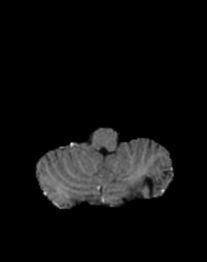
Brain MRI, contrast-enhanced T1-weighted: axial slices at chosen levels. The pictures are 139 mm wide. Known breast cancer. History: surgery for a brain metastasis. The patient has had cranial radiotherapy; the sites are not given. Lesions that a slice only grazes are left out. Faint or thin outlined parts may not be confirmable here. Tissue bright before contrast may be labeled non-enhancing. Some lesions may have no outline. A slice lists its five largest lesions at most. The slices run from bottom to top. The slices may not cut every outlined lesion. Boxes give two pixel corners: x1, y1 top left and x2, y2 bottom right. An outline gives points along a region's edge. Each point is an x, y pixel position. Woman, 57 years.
Slice 1: Surgical cavity in the right posterior fossa, 12 × 10 mm; surgical cavity in the left cerebellar hemisphere, 14 × 8 mm.
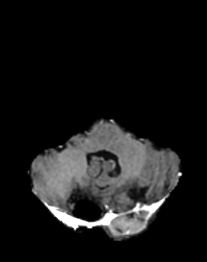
Slice 2: Surgical cavity in the right posterior fossa, 29 × 23 mm.
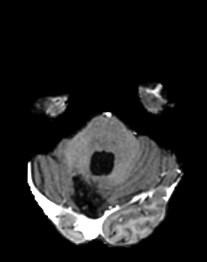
Slice 3: Surgical cavity in the right posterior fossa, 35 × 24 mm.
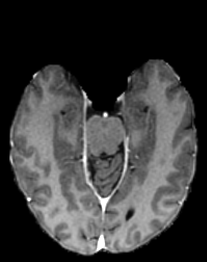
Slice 4: Surgical cavity in the right posterior fossa, 16 × 7 mm.
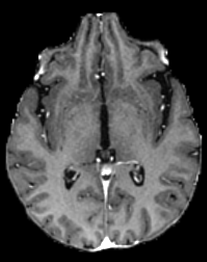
Slice 5: No lesion marked on this slice.
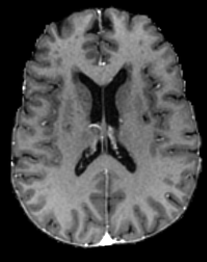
Slice 6: No metastasis is outlined at this level.
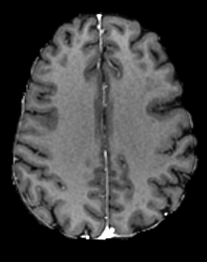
Slice 7: No lesion marked on this slice.
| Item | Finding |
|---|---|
| Metastases | none outlined |
| Cavity | in the right posterior fossa, 64 × 29 mm, with no outlined tumor touching it |
| Cavity 2 | in the left cerebellar hemisphere, 14 × 7 mm, with no outlined tumor touching it |